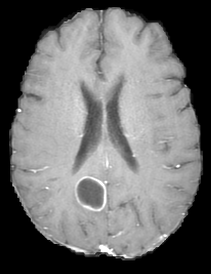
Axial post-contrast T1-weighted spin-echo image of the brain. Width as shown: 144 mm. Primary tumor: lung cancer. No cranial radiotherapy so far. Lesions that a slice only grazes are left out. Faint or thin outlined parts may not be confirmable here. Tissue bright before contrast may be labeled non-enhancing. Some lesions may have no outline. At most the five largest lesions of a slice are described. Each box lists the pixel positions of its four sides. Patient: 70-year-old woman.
A centrally non-enhancing metastasis in the right parietal lobe measures 27 × 22 mm. It is ring-enhancing. Location in the picture: box left=75, top=176, right=107, bottom=212.